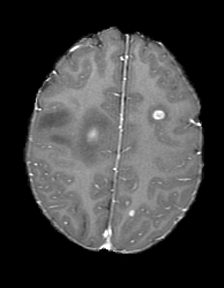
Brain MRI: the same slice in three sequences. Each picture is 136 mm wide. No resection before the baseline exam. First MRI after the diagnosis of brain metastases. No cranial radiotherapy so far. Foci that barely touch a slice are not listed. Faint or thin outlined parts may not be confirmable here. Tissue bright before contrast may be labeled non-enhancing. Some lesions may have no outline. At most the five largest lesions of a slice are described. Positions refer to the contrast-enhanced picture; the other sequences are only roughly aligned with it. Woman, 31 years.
Contrast-enhanced T1-weighted image.
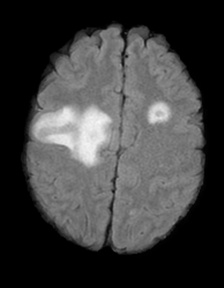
T2 FLAIR image.
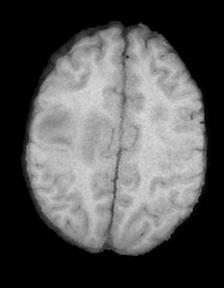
Unenhanced T1-weighted image.
Three lesions are outlined on this slice. There is a metastasis in the right frontal lobe, measuring 7 × 6 mm. T2/FLAIR-bright signal around it, in keeping with edema, spans 48 × 39 mm. An enhancing lesion in the left parietal lobe measures 5 × 5 mm. A metastasis in the left frontal lobe measures 9 × 7 mm. Bright T2/FLAIR signal (edema) of 18 × 14 mm surrounds it.